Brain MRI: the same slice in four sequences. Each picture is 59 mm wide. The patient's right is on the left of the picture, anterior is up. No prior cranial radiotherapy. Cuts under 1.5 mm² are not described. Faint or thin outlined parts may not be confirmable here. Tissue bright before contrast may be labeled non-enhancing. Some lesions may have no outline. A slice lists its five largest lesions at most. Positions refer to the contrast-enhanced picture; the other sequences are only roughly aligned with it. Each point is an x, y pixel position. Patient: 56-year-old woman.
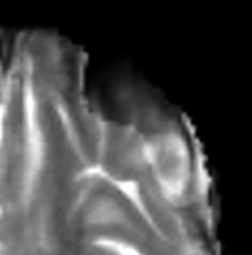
T2-weighted image.
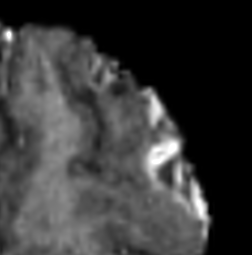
T1-weighted post-gadolinium image.
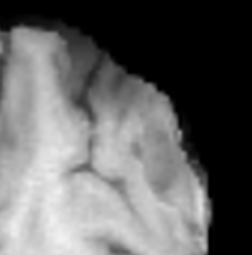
Pre-contrast T1-weighted image.
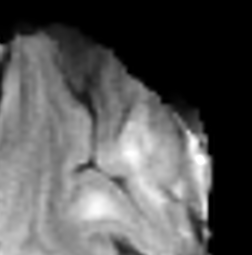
T2 FLAIR image.
Findings: There is a surgical cavity in the left frontal lobe, 12 × 9 mm on this slice. T2/FLAIR-bright signal of 23 × 14 mm, edema or treatment change, borders it. Position: (187, 180). In the left frontal lobe there is enhancement along the surgical cavity, 20 × 12 mm in two parts. It lies within the bright signal around the cavity. Location in the picture: parts at (156, 157) and (185, 205).
Impression: Enhancing tissue at the cavity margin in the left frontal lobe.